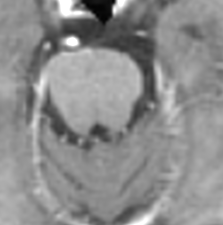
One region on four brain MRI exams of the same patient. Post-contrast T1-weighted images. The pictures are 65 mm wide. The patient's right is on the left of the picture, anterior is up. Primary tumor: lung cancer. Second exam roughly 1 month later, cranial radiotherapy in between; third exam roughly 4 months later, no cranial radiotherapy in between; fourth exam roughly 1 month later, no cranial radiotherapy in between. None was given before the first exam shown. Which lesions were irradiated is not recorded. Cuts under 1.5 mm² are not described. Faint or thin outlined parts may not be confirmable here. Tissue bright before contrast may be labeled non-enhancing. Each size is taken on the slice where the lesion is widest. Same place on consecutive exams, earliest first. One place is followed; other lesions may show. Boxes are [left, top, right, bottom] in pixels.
First exam: no lesion outlined at this place.
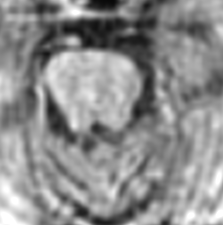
Second exam: no lesion outlined at this place.
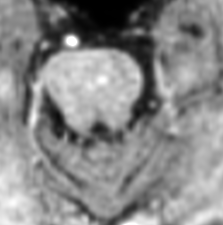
Third exam: 4 mm, 0.03 mL, box [96, 76, 108, 89].
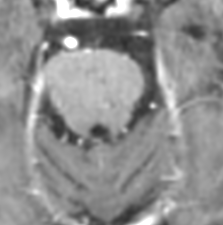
Fourth exam: no lesion outlined at this place.
The images follow a metastasis in the brainstem. On the second exam, it has no outline yet. On the third exam, it was not there before and measures 4 mm. On the fourth exam, it has no outline now; it measured 4 mm.